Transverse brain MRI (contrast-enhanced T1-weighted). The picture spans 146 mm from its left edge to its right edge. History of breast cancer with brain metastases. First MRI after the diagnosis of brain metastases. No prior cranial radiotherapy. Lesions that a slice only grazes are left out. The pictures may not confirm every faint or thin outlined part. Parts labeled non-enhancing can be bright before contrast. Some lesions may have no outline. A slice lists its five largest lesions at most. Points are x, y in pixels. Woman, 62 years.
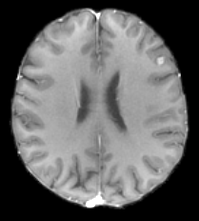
- There is a metastasis in the left frontal lobe, measuring 8 × 6 mm. Location in the picture: (159, 60).